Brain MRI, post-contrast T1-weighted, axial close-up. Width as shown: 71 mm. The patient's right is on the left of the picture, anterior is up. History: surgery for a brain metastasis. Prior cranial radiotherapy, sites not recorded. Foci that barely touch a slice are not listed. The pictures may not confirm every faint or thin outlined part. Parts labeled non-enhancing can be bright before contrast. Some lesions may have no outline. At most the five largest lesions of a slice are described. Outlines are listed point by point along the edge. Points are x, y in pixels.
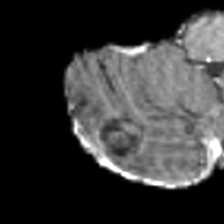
Findings: There is a surgical cavity in the right cerebellar hemisphere, 14 × 12 mm on this slice. Position: outline 108,119 120,120 128,134 141,137 141,143 137,145 134,154 127,159 108,154 99,140 98,131.
Impression: Surgical cavity.